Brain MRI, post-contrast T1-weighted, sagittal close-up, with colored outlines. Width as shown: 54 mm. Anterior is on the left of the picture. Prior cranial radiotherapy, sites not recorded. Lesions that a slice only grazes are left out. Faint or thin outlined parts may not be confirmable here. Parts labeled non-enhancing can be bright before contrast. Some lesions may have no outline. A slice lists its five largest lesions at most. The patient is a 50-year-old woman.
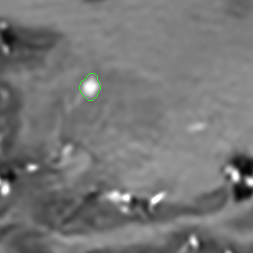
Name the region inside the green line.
There is an enhancing lesion in the left deep gray matter, measuring 6 × 4 mm.